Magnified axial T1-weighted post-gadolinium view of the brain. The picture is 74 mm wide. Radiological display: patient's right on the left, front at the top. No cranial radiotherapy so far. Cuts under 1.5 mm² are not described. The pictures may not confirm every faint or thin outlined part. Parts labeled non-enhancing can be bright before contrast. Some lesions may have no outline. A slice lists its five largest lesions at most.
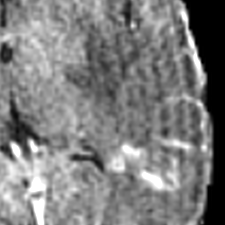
Findings: There is a surgical cavity in the left temporal lobe, 31 × 19 mm on this slice. There is enhancing tissue at the cavity margin in the left temporal lobe, measuring 30 × 13 mm in three parts.
Impression: Enhancement along the surgical cavity in the left temporal lobe.